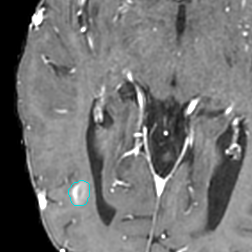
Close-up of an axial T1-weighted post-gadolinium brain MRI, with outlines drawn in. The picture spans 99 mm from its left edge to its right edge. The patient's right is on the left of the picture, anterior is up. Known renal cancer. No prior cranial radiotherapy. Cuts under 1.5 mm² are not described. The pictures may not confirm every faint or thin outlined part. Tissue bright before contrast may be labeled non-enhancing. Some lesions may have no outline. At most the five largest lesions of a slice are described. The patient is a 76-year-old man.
Cyan: tumor.
- An enhancing nodule, 10 × 8 mm, lies in the right temporo-occipital region.